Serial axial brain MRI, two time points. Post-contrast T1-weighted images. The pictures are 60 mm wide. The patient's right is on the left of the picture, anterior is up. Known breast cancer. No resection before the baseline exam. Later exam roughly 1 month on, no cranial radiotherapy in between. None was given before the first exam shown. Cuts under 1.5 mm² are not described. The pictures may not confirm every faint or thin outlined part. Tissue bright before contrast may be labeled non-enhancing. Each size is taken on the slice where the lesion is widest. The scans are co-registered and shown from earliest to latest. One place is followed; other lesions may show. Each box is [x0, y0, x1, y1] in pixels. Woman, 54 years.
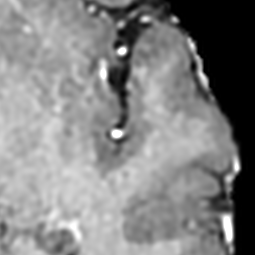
First exam: 5 mm, 0.02 mL, box [132, 67, 147, 85].
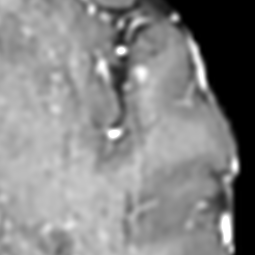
Second exam: 5 × 4 mm, 0.04 mL, box [132, 64, 150, 82].
Target: a lesion in the left frontotemporal region. On the second exam, it measures 5 mm against 5 mm before (volume 0.02 to 0.04 mL).